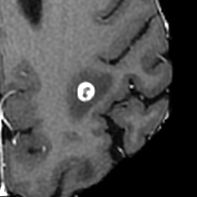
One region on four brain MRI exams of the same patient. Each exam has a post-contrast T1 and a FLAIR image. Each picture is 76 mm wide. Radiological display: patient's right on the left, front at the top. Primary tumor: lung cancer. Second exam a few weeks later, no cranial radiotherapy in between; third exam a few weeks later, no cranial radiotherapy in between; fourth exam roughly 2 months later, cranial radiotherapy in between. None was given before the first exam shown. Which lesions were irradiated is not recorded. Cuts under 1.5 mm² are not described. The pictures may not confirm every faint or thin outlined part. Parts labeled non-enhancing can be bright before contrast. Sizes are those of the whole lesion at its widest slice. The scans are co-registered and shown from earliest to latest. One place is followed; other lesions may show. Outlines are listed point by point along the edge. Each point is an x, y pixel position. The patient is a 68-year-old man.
First exam: 9 × 8 mm, 0.22 mL, outline (82, 81) (90, 81) (96, 87) (96, 95) (86, 103) (77, 97) (77, 87).
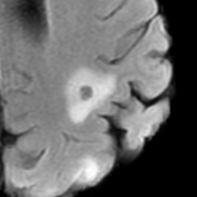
First exam, FLAIR: edema 24 × 18 mm at this level, 3.4 mL in all.
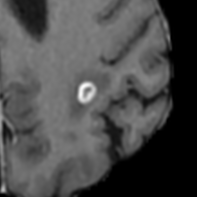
Second exam: 10 × 8 mm, 0.29 mL, outline (84, 81) (95, 83) (98, 91) (88, 105) (82, 105) (77, 99) (77, 89).
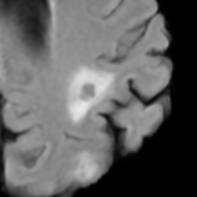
Second exam, FLAIR: edema 24 × 17 mm at this level, 3.1 mL in all.
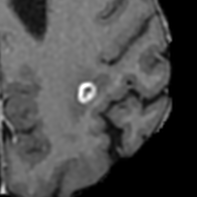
Third exam: 10 × 8 mm, 0.25 mL, outline (84, 81) (93, 82) (97, 90) (96, 97) (82, 106) (77, 99) (77, 89).
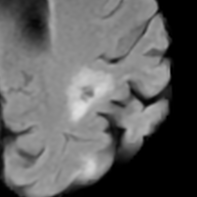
Third exam, FLAIR: edema 24 × 17 mm at this level, 2.8 mL in all.
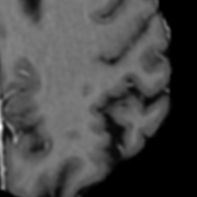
Fourth exam: no lesion outlined at this place.
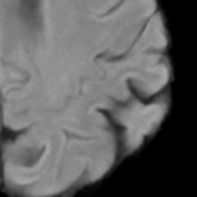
Fourth exam, FLAIR image.
Target: a metastasis in the left frontoparietal region. On the second exam, it measures 10 mm, previously 9 mm (volume 0.22 to 0.29 mL). On the third exam, it is about the same size (10 and 10 mm). On the fourth exam, it is not outlined any more (10 mm before).